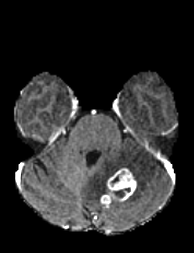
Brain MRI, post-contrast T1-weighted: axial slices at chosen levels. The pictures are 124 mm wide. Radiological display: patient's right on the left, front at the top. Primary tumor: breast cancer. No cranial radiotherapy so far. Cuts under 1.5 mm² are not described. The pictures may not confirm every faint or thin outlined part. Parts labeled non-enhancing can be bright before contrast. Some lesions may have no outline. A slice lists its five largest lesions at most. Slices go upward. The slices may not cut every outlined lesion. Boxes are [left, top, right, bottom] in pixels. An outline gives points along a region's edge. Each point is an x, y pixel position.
Slice 1: Enhancing mass in the left cerebellar hemisphere, 30 × 20 mm.
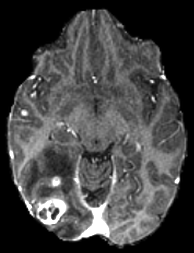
Slice 2: Metastasis in the right temporal lobe, 6 × 5 mm; enhancing metastasis in the right cerebral hemisphere, 22 × 18 mm; enhancing metastasis in the right temporo-occipital region, 9 × 8 mm.
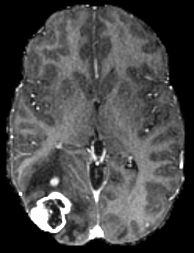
Slice 3: Enhancing lesion in the right cerebral hemisphere, 29 × 26 mm; enhancing metastasis in the right temporo-occipital region, 9 × 7 mm; enhancing lesion in the left occipital lobe, 4 mm.
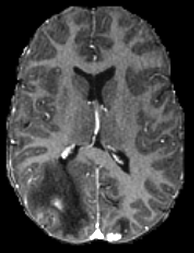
Slice 4: Metastasis in the right cerebral hemisphere, 20 × 9 mm in two parts; enhancing nodule in the left occipital lobe, 11 × 7 mm; faint lesion in the left occipital lobe, 4 mm, box [123, 228, 128, 233].
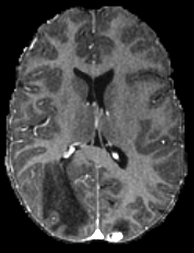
Slice 5: Enhancing metastasis in the left occipital lobe, 12 × 8 mm.
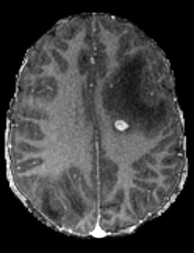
Slice 6: Poorly enhancing lesion in the left cerebral hemisphere, 3 mm, box [109, 83, 113, 87]; enhancing nodule in the left cerebral hemisphere, 11 × 8 mm.
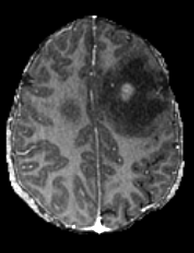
Slice 7: Enhancing lesion in the left frontal lobe, 3 mm; enhancing lesion in the left frontal lobe, 12 × 9 mm.
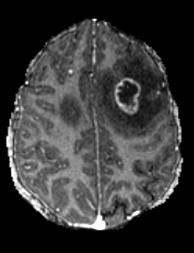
Slice 8: Enhancing metastasis in the right frontal lobe, 4 mm; ring-enhancing lesion in the left frontal lobe, 25 × 19 mm.
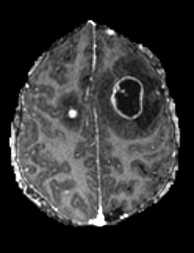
Slice 9: Metastasis in the right parietal lobe, 3 mm; metastasis in the right frontal lobe, 9 × 8 mm; ring-enhancing metastasis in the left frontal lobe, 29 × 24 mm.
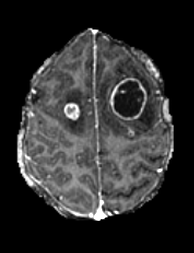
Slice 10: Metastasis in the right frontal lobe, 13 × 11 mm; ring-enhancing metastasis in the left frontal lobe, 29 × 24 mm; enhancing metastasis in the left frontoparietal region, 8 × 5 mm.
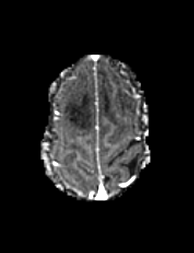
Slice 11: No metastasis recorded here.
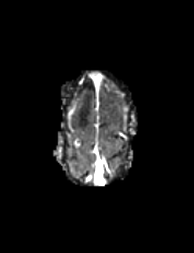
Slice 12: Enhancing metastasis in the right frontoparietal region, 7 × 5 mm.
Findings: Number of metastases: 16; total tumor volume 24 mL. The largest by volume lies in the left frontal lobe and measures 29 × 24 mm. Supratentorial: 15; infratentorial: one.
Impression: Multiple brain metastases.